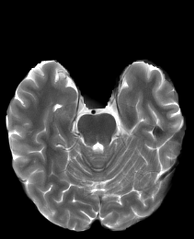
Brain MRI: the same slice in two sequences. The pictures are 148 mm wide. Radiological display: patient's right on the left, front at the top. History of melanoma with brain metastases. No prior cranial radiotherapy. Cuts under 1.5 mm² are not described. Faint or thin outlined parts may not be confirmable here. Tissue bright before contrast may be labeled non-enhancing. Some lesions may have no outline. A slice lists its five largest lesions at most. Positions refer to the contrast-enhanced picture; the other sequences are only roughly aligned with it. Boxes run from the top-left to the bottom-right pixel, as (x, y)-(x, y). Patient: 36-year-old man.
T2-weighted image.
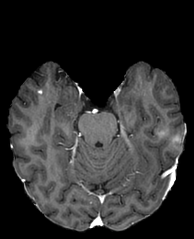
Contrast-enhanced T1-weighted image.
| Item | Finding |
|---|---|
| Lesion 1 | metastasis in the right temporal lobe, 5 × 4 mm, with a part labeled non-enhancing; box (38, 89)-(43, 96) |
| Lesion 2 | poorly enhancing lesion in the right temporal lobe, 2 mm; box (39, 169)-(41, 171) |
| Lesion 3 | enhancing lesion near the midline, 3 mm; box (90, 202)-(93, 205) |
| Lesion 4 | lesion in the left temporal lobe, 2 mm, faint; box (134, 92)-(136, 94) |